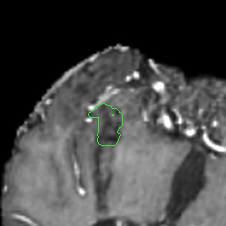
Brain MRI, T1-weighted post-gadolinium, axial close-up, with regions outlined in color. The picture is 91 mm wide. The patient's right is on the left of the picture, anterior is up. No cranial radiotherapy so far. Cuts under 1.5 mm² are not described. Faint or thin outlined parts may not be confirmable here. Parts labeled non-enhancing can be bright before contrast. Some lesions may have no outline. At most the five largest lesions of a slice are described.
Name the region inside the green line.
A resection cavity of 17 × 13 mm lies in the right cerebral hemisphere.